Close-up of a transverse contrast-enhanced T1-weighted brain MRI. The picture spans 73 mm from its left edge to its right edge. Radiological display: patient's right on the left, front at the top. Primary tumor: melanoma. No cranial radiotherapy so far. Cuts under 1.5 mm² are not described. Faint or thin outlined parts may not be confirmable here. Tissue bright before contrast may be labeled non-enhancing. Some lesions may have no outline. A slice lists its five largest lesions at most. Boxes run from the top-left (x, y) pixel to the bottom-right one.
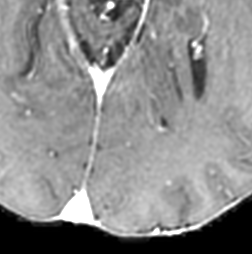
{"lesion 1": "enhancing lesion in the right temporo-occipital region, 2 mm; box (11, 91) to (16, 96)", "lesion 2": "lesion in the left parieto-occipital region, 3 mm, faint; box (166, 178) to (173, 186)"}